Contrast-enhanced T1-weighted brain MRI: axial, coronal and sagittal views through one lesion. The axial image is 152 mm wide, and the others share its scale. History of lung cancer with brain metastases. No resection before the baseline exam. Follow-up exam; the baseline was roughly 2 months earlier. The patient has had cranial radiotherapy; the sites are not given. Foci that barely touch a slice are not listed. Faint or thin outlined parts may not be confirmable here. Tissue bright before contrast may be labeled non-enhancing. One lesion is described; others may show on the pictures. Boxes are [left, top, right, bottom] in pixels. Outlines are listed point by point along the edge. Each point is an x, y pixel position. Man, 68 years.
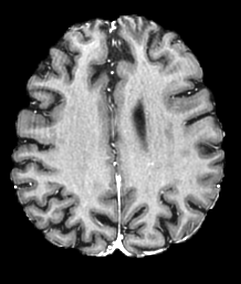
Axial: 6 × 4 mm, faint, outline 150,162 154,162 154,166 150,166 146,169 146,164.
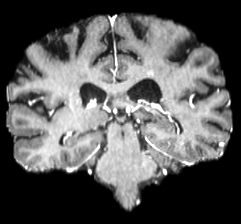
Coronal: 5 × 5 mm, outline 148,70 153,70 154,76 146,75.
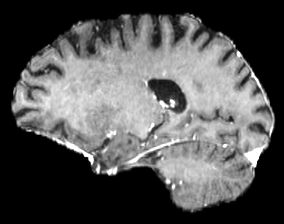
Sagittal: 5 mm, faint, box [162, 70, 167, 76].
The images show an enhancing metastasis in the left frontoparietal region. It measures 6 × 4 mm in the axial plane and 5 mm in total height, with a volume of 0.03 mL.